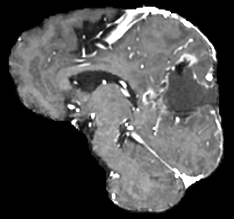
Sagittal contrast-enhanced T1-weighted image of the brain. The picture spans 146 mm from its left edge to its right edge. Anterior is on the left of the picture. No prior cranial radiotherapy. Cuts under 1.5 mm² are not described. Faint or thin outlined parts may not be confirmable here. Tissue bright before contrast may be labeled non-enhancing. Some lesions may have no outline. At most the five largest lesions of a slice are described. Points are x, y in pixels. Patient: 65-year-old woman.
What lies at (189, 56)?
There is enhancement along the surgical cavity in the right frontoparietal region, measuring 21 × 11 mm in two parts.